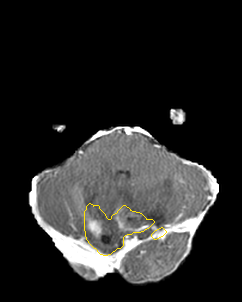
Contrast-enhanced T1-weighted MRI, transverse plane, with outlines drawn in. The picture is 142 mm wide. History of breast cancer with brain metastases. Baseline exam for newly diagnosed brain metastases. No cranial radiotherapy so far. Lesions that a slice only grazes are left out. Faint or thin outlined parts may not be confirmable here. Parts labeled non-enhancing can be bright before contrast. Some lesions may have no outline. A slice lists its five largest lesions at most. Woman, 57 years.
Yellow: surgical cavity.
- A resection cavity of 41 × 30 mm lies in the medial cerebellum, mostly on the right.